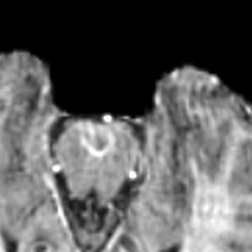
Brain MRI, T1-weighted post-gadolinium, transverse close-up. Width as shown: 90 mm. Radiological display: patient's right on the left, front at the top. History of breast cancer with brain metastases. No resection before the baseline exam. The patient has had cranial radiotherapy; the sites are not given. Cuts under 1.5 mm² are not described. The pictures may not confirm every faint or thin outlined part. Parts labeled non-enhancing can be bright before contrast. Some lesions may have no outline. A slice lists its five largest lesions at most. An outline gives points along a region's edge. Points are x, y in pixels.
A ring-enhancing lesion in the brainstem measures 12 × 11 mm. A non-enhancing core lies within it. Position: outline (92, 128) (108, 128) (115, 137) (115, 144) (109, 155) (93, 156) (85, 149) (83, 137).